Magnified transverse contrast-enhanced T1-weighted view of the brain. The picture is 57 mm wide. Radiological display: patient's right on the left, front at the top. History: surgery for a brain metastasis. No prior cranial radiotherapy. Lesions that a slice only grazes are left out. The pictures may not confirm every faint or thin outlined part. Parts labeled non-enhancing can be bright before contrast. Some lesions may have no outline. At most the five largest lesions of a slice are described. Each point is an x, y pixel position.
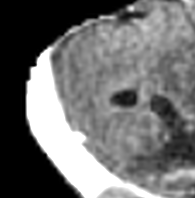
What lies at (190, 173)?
There is enhancement along the surgical cavity in the right cerebellar hemisphere, measuring 36 × 16 mm in four parts in the part shown.